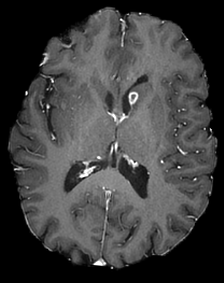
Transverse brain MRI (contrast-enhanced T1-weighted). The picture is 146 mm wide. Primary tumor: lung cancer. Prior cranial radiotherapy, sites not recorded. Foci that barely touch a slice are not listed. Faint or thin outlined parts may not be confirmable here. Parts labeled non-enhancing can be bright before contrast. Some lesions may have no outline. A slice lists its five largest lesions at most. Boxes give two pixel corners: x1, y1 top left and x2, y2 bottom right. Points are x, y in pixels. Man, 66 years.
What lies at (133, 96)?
A metastasis in the left deep gray matter measures 10 × 8 mm. It has a non-enhancing center.
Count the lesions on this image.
One: 10 × 8 mm in the left deep gray matter.